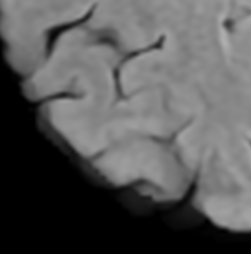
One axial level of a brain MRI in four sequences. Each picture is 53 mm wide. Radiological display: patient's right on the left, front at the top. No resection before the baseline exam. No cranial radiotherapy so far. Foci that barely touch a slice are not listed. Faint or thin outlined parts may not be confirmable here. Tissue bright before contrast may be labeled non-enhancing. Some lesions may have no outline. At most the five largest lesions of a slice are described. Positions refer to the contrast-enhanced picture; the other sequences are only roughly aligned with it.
T2 FLAIR image.
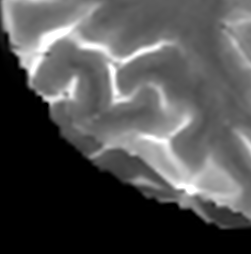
T2-weighted image.
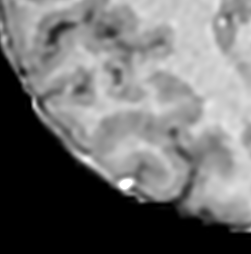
Contrast-enhanced T1-weighted image.
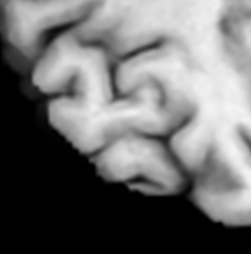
Pre-contrast T1-weighted image.
A plaque-like enhancing deposit, 5 × 2 mm, lies over the right parietal region.